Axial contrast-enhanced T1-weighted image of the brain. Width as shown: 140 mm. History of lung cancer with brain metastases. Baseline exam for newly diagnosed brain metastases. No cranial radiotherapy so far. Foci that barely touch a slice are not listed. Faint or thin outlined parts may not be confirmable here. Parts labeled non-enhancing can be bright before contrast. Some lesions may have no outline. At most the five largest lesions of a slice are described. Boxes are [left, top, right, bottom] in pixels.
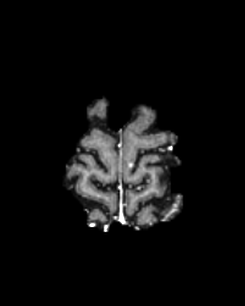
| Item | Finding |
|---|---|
| Lesion 1 | enhancing nodule in the paramedian frontoparietal region, 3 mm; box [128, 162, 133, 167] |